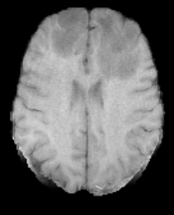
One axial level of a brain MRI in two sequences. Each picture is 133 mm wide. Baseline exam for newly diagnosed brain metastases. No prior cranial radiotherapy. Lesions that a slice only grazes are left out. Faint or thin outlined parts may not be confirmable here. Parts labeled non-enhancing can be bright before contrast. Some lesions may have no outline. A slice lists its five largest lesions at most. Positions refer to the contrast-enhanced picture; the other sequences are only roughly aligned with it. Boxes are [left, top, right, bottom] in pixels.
Pre-contrast T1-weighted image.
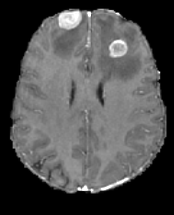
Post-contrast T1-weighted image.
Findings: This slice shows two metastases. An enhancing lesion, 20 × 16 mm, lies in the right frontal lobe. Location in the picture: box [58, 10, 82, 30]. There is an enhancing mass in the left frontal lobe, measuring 17 × 15 mm. Position: box [108, 39, 128, 58].
Impression: Multiple brain metastases.